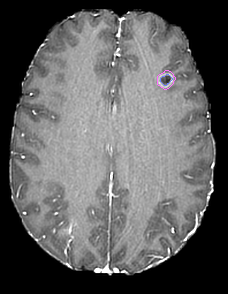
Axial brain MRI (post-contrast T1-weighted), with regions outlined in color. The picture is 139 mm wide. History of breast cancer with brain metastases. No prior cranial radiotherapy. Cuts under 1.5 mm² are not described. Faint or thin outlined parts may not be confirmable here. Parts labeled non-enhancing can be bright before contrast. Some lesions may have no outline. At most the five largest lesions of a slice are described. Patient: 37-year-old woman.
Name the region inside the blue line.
The non-enhancing core, 7 × 6 mm.
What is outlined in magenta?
There is an enhancing lesion in the left frontal lobe, measuring 11 × 10 mm. It is ring-enhancing.